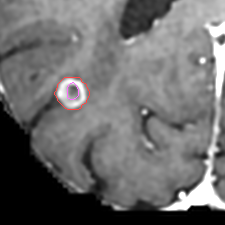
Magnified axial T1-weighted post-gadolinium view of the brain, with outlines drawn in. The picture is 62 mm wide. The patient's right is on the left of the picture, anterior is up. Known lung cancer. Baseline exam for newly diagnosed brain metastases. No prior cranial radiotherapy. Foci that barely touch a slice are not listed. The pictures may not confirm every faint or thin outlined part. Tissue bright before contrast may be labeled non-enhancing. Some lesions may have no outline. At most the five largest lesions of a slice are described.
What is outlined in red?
A metastasis, 9 × 9 mm, lies in the right parieto-occipital region. Its center does not enhance.
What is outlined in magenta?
The non-enhancing core, 4 mm.